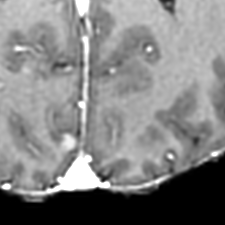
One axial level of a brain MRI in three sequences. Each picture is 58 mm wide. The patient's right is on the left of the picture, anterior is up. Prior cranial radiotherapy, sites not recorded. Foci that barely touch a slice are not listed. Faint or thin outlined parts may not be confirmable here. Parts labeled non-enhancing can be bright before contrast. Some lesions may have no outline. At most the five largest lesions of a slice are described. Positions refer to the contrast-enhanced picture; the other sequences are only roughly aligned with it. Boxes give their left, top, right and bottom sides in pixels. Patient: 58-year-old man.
Post-contrast T1-weighted image.
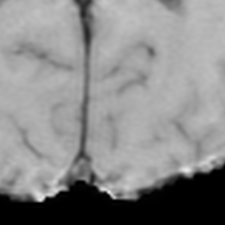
Pre-contrast T1-weighted image.
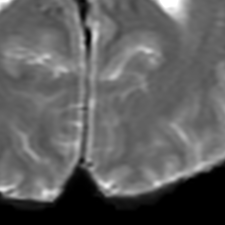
T2-weighted image.
- A metastasis, 6 × 5 mm, lies in the paramedian occipital region. Location in the picture: box left=61, top=134, right=78, bottom=153.